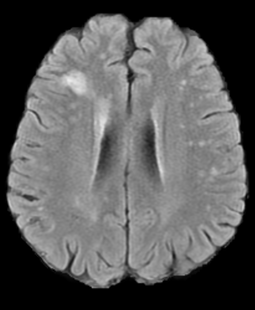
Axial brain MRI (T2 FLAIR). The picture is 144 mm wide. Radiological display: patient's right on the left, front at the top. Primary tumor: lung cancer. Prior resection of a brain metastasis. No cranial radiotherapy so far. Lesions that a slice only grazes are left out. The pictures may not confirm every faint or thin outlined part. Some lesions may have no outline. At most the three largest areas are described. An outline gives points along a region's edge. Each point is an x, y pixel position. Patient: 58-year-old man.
- Edema of 17 × 12 mm is seen at this level, with no outlined lesion in it. Extent of the bright signal: outline (72, 71) (80, 71) (88, 79) (89, 91) (83, 96) (74, 93) (62, 83) (62, 77).